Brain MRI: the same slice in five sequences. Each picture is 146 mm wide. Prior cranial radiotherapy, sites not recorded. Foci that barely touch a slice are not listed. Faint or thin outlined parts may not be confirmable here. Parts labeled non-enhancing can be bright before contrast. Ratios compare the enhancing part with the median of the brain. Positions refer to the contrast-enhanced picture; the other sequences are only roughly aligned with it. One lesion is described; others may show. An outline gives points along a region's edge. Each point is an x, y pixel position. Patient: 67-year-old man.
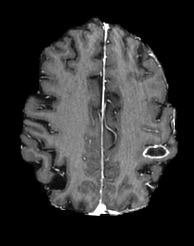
Contrast-enhanced T1-weighted image.
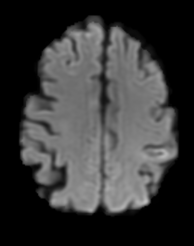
Diffusion-weighted image.
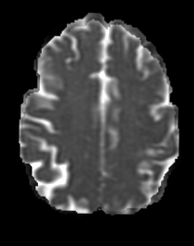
ADC map.
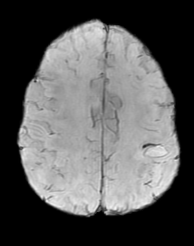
Susceptibility-weighted image.
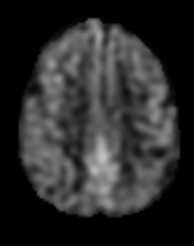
Arterial spin labeling perfusion image.
A ring-enhancing metastasis in the left frontoparietal region measures 21 × 12 mm. It is ring-enhancing. Position: outline 154,144 163,144 170,151 170,154 164,159 147,159 144,158 142,156 144,150 148,146 153,146. The ADC of the enhancing part is about 1.0 times that of brain. There is no marked susceptibility signal loss in it. The ASL signal of the enhancing part is about 0.6 times that of brain.